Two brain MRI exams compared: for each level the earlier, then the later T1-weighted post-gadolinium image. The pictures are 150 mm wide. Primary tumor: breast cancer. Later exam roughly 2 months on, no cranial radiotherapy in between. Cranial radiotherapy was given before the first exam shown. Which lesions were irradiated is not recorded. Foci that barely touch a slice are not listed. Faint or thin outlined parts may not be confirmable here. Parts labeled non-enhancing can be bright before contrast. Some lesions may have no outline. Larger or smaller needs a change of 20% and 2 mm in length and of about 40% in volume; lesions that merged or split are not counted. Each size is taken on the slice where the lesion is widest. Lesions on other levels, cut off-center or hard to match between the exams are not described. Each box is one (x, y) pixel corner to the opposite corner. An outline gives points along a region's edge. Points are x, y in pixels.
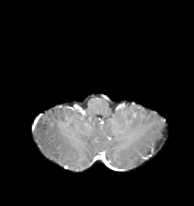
Level 1, earlier: lesion in the left cerebellar hemisphere, 5 mm, faint, box (133, 112) to (136, 118).
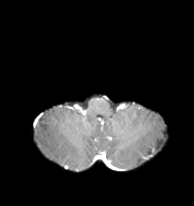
Level 1, later: the lesion in the left cerebellar hemisphere measures 4 mm, previously 5 mm (volume 0.02 to 0.02 mL), box (134, 112) to (138, 118).
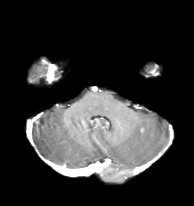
Level 2, earlier: lesion in the left cerebellar hemisphere, 5 mm, box (140, 128) to (144, 133).
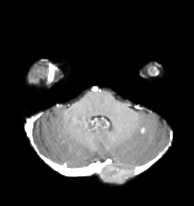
Level 2, later: the lesion in the left cerebellar hemisphere measures 6 mm, previously 5 mm (volume 0.05 to 0.09 mL), outline 143,127 145,127 147,131 143,135 143,134 141,133 141,129 142,129.
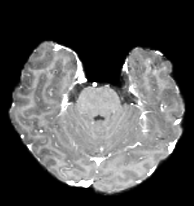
Level 3, earlier: lesion near the tentorium on the left, 2 mm, faint, box (158, 136) to (160, 138).
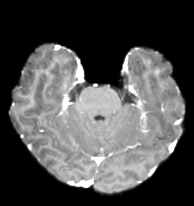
Level 3, later: the lesion near the tentorium on the left measures 3 mm, previously 2 mm (volume 0.006 to 0.006 mL), box (159, 136) to (161, 138).
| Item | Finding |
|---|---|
| Lesions described | 3 |